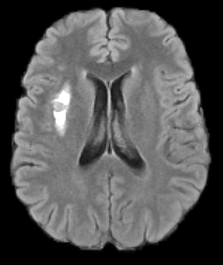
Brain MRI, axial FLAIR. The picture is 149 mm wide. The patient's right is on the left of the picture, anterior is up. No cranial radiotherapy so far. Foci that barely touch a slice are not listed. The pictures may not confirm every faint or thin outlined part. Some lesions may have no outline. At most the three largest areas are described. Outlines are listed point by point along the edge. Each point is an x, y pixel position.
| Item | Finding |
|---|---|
| Edema 1 | 36 × 9 mm in the right cerebral hemisphere; outline 66,82 70,84 70,91 71,92 70,110 68,111 67,114 67,129 66,130 66,134 64,136 60,136 57,134 55,126 56,124 58,126 61,126 63,124 64,118 66,117 66,111 64,108 67,105 68,98 70,96 69,94 70,93 66,90 61,90 |
| Edema 2 | 9 × 5 mm; outline 57,94 56,105 52,107 52,104 50,100 |